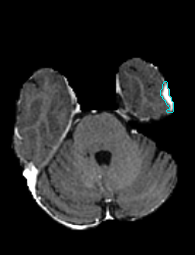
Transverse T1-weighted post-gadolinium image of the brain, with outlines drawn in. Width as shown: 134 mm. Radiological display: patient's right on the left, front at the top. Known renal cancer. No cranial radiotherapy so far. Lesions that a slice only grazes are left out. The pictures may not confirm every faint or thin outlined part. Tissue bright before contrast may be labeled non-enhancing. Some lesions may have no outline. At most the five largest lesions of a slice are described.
Cyan: tumor.
A sheet-like enhancing lesion over the left temporal region measures 21 mm long and up to 5 mm thick.